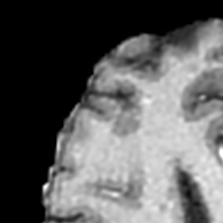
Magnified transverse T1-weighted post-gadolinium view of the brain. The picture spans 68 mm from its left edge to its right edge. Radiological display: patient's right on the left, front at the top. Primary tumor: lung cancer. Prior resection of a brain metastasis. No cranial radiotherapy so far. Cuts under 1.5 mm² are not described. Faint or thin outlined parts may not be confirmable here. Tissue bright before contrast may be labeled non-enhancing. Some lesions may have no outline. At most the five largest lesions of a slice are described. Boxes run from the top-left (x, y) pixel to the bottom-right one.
A poorly enhancing lesion, 3 mm, lies in the right frontal lobe. Position: box (144, 99) to (152, 105).